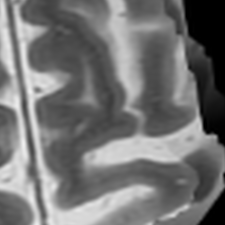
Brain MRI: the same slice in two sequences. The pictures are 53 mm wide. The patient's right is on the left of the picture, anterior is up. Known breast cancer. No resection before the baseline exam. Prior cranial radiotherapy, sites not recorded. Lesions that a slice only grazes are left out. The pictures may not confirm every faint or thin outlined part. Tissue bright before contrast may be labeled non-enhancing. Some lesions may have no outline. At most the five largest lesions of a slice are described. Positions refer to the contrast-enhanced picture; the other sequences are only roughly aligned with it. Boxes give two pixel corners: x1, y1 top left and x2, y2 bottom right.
T2-weighted image.
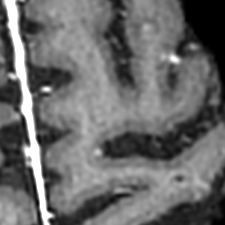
T1-weighted post-gadolinium image.
An enhancing lesion, 5 × 3 mm, lies in the left frontal lobe. Position: box x1=161 y1=52 x2=182 y2=64.